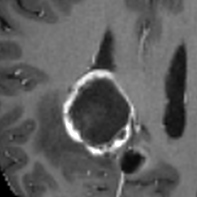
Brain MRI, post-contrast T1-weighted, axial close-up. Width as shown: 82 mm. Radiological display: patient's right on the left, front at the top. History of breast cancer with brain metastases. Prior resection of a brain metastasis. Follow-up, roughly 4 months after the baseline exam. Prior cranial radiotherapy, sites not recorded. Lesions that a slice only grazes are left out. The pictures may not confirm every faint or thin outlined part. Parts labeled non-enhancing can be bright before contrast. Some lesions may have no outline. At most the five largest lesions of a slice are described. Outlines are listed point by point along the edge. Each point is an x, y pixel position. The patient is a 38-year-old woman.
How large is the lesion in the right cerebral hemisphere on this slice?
About 37 mm long and up to 6 mm thick.
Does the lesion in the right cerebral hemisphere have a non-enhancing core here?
No non-enhancing core is outlined in it.
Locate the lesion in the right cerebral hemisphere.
Outline 95,68 114,74 136,108 127,144 101,158 71,140 63,128 65,96 83,74, except outline 94,78 110,80 128,103 126,124 105,145 95,147 73,128 68,113 81,87.